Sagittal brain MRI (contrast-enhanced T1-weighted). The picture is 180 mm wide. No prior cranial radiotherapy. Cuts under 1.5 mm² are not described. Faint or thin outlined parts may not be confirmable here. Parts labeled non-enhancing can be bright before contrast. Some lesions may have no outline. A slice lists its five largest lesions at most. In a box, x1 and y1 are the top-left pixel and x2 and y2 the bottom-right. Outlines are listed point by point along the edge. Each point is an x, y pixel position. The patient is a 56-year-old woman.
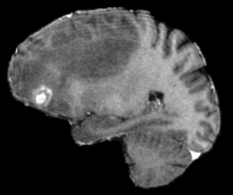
Two lesions are outlined on this slice. An enhancing metastasis, 19 × 19 mm, lies in the right frontal lobe. In the picture: outline 41,83 49,86 51,89 53,89 54,97 52,98 52,100 47,105 48,107 43,106 38,107 31,101 32,96 31,91 32,89 37,88 38,85. In the right frontal lobe there is an enhancing metastasis, 2 mm. Position: box x1=63 y1=16 x2=65 y2=18.